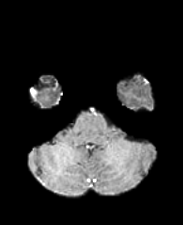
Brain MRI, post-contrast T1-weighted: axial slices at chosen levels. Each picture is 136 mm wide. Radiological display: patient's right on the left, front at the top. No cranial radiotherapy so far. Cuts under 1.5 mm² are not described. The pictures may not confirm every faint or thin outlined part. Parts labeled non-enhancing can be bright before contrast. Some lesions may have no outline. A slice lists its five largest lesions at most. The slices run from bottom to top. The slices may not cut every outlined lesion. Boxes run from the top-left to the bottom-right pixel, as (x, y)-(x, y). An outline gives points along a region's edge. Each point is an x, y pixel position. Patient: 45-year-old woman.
Slice 1: No metastasis is outlined at this level.
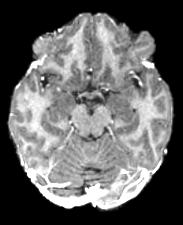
Slice 2: No lesion marked on this slice.
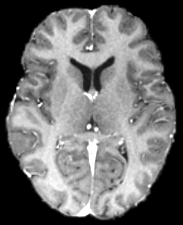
Slice 3: Lesion in the left occipital lobe, 3 mm, box (126, 205)-(130, 208).
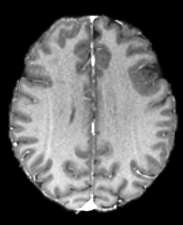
Slice 4: No lesion marked on this slice.
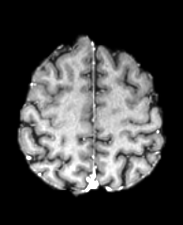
Slice 5: No metastasis is outlined at this level.
{"metastasis": "single, 3 mm in the left occipital lobe, 0.005 mL"}